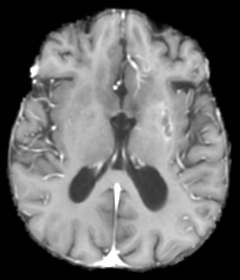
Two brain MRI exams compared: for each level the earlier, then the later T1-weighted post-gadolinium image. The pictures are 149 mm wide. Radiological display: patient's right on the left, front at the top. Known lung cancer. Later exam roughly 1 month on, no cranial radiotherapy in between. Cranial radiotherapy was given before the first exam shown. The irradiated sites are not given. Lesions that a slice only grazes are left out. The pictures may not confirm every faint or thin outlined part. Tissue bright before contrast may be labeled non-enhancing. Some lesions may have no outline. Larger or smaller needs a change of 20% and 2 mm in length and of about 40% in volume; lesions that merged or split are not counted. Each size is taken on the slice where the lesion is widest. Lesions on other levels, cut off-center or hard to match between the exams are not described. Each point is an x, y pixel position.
Level 1, earlier: lesion in the left deep gray matter, 25 mm, (168, 115).
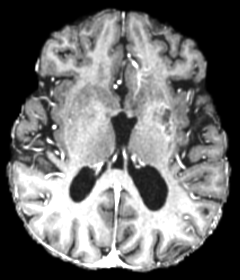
Level 1, later: the lesion in the left deep gray matter has a volume of 1.2 mL, previously 1.0 mL, (163, 122).
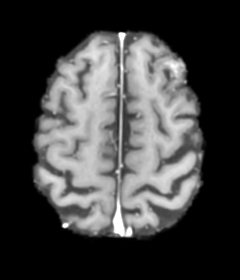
Level 2, earlier: lesion over the left frontal region, 15 mm, parts at (173, 66) and (173, 59).
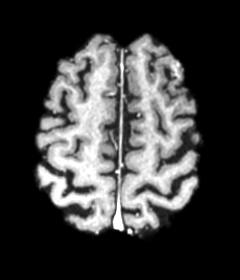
Level 2, later: the lesion over the left frontal region decreased from 15 to 10 mm (volume 0.24 to 0.07 mL), (176, 74).
{"outlined metastases": "4 earlier, 3 later", "their volume": "1.2 to 1.3 mL", "changes": "one smaller"}